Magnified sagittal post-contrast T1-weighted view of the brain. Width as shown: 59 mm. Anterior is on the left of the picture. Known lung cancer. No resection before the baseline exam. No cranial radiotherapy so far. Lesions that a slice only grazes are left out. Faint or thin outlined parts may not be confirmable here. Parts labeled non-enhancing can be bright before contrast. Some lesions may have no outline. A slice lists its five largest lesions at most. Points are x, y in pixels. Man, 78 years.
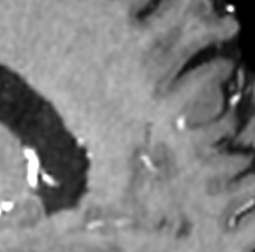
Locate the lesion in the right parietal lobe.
(179, 122).
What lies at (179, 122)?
A metastatic lesion, 4 mm, lies in the right parietal lobe.